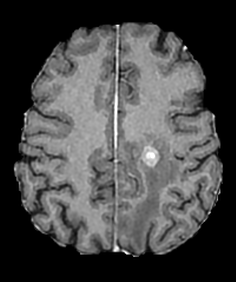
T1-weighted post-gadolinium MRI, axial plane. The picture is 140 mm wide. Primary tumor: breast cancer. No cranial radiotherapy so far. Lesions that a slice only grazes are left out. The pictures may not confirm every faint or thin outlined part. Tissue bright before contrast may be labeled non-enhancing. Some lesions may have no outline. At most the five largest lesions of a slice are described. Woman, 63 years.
Findings: In the left frontoparietal region there is a metastasis, 13 × 12 mm.
Impression: Metastatic lesion in the left frontoparietal region.